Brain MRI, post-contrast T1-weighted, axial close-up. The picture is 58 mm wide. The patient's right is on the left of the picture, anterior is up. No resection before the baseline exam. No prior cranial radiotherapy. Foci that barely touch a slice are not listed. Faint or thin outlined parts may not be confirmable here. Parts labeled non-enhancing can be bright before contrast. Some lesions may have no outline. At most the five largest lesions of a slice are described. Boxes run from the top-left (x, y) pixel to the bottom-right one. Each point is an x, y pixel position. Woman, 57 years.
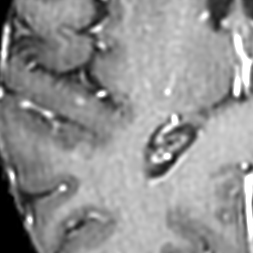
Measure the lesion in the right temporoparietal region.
About 3 mm.
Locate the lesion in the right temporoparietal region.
Box (75, 96) to (87, 105).
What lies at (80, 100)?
A metastasis in the right temporoparietal region measures 3 mm.